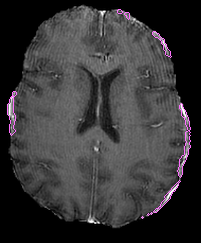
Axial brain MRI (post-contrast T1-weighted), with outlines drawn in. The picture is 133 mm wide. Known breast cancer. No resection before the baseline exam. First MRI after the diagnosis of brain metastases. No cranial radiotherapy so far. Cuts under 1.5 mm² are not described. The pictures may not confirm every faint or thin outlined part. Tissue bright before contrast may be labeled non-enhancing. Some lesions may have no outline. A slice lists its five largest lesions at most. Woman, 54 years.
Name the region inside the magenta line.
There is a plaque-like enhancing deposit over the right cerebral hemisphere, measuring 28 mm from end to end in two parts. There is a plaque-like enhancing deposit over the left frontal region, measuring 46 mm from end to end in three parts. A sheet-like enhancing lesion, 80 mm from end to end in three parts, lies over the left cerebral hemisphere.